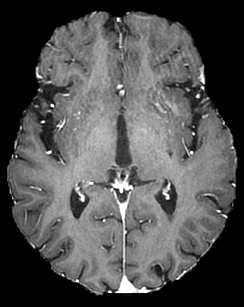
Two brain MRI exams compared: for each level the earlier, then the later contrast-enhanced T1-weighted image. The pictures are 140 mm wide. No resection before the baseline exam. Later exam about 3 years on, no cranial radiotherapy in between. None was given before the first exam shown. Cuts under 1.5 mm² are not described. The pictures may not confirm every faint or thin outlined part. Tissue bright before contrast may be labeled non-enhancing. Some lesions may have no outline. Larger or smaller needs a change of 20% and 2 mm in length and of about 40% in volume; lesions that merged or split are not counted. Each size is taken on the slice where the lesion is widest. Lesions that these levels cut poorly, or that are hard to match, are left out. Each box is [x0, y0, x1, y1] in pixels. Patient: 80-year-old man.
Level 1, earlier: no lesion outlined.
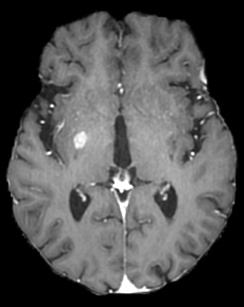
Level 1, later: the lesion in the right deep gray matter has newly appeared (12 mm), box [73, 130, 88, 150].
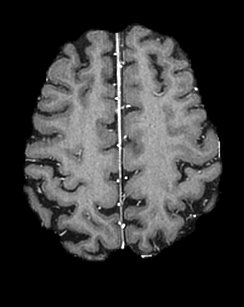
Level 2, earlier: no lesion outlined.
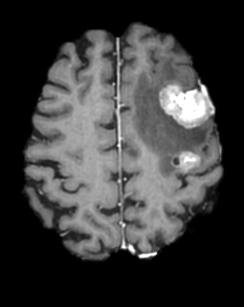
Level 2, later: the lesion in the left frontoparietal region has newly appeared (18 mm), box [170, 151, 201, 173].
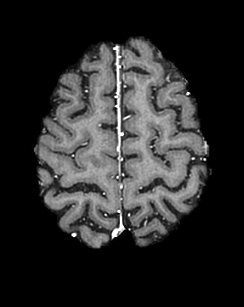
Level 3, earlier: no lesion outlined.
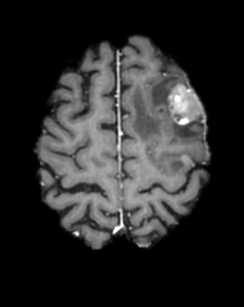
Level 3, later: the lesion in the left frontal lobe is new, measuring 52 mm, parts at box [166, 73, 207, 125] and box [204, 141, 209, 160] and box [205, 125, 208, 134].
Among the lesions described: three new.